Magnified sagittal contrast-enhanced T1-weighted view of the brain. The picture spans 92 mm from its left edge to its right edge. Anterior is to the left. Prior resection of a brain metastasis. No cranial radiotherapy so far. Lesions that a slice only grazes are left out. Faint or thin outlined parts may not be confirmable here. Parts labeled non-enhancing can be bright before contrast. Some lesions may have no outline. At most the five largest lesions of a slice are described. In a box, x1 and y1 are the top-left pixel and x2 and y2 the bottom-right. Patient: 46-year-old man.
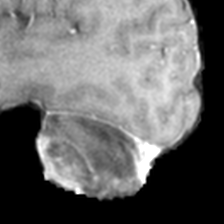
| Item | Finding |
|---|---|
| Cavity | in the left cerebellar hemisphere, 42 × 24 mm; box x1=40 y1=136 x2=140 y2=192 |
| Lesion 1 | enhancement along the surgical cavity in the left cerebellar hemisphere, 14 × 10 mm; box x1=52 y1=164 x2=85 y2=188 |